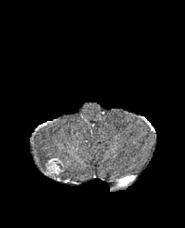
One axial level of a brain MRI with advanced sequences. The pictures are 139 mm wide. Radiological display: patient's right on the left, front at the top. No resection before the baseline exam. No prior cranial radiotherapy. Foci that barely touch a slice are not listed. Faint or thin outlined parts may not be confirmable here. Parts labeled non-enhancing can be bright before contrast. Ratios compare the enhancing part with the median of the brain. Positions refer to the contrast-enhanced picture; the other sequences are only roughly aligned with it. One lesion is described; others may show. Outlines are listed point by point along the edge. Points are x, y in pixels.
T1-weighted post-gadolinium image.
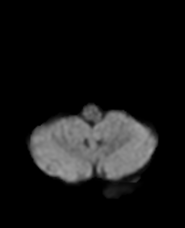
Diffusion-weighted image.
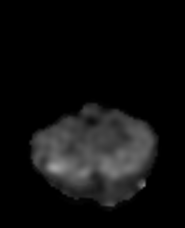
Arterial spin labeling perfusion image.
- A metastatic lesion in the right cerebellar hemisphere measures 16 × 15 mm. Its center does not enhance. Position: outline 50,158 59,158 64,163 64,171 60,175 48,176 45,174 46,163.
- The ASL signal of the enhancing part is about 1.2 times that of brain.